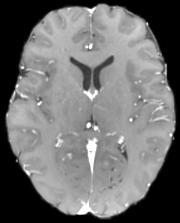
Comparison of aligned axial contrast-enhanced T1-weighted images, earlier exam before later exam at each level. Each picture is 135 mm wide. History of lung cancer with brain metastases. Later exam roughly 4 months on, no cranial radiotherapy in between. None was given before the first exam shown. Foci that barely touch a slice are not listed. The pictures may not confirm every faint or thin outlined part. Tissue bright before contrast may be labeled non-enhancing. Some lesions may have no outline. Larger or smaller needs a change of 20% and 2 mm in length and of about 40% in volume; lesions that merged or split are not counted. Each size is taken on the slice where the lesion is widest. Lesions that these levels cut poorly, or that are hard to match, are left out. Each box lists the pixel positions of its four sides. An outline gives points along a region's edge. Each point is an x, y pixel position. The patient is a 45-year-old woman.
Level 1, earlier: lesion in the left occipital lobe, 5 mm, box left=125, top=203, right=128, bottom=206.
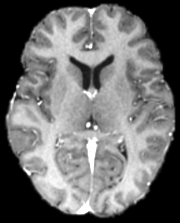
Level 1, later: the lesion in the left occipital lobe measures 3 mm against 5 mm before (volume 0.01 to 0.005 mL), box left=125, top=203, right=129, bottom=206.
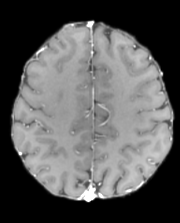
Level 2, earlier: lesion in the right parietal lobe, 5 mm, faint, outline (37, 121) (41, 121) (41, 127) (37, 127) (36, 125).
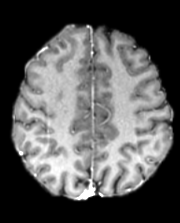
Level 2, later: the lesion in the right parietal lobe is no longer outlined (previously 5 mm).
- Among the lesions described: one no longer outlined.